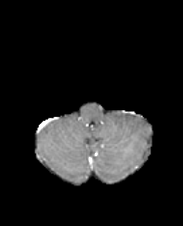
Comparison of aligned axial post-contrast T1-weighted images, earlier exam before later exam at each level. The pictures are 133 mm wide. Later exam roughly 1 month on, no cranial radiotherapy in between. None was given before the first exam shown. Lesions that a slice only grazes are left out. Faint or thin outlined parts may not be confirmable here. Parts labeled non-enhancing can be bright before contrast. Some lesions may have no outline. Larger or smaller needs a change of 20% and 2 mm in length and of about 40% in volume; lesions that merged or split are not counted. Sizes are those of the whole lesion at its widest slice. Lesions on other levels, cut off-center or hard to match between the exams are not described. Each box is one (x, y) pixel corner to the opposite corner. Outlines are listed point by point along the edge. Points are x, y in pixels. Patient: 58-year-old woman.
Level 1, earlier: lesion in the left medial cerebellum, 3 mm, box (100, 144) to (103, 148).
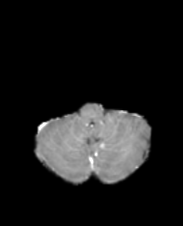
Level 1, later: the lesion in the left medial cerebellum is larger: 5 mm, previously 3 mm, outline 101,143 105,144 104,150 99,147 99,144.
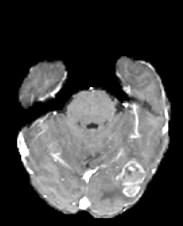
Level 2, earlier: lesion near the tentorium on the left, 29 mm, outline 131,158 137,158 143,165 147,178 140,186 139,194 134,198 128,198 123,193 123,188 120,183 118,182 114,184 114,177.
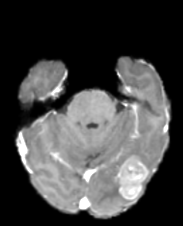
Level 2, later: the lesion near the tentorium on the left measures 35 mm against 29 mm before (volume 6.8 to 11 mL), outline 133,154 142,157 150,173 143,184 143,191 139,198 136,201 127,201 119,193 119,186 112,179 113,175 118,173 120,165.
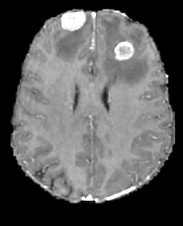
Level 3, earlier: lesion in the right frontal lobe, 20 mm, outline 67,11 84,11 86,13 86,23 82,28 76,31 62,28 61,17; lesion in the left frontal lobe, 22 mm, outline 122,41 132,42 134,54 132,58 127,61 117,61 114,57 116,55 114,54 114,48.
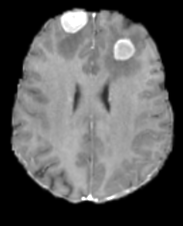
Level 3, later: the lesion in the right frontal lobe measures 22 mm, previously 20 mm (volume 2.9 to 3.8 mL), outline 73,9 88,12 88,24 73,36 62,29 59,18; the lesion in the left frontal lobe shows no clear change in size (21 mm, previously 22 mm), outline 120,39 129,39 135,47 135,54 128,61 116,61 113,54 113,48.
Outlined metastases on the whole exam: four earlier, four now. Their volume is 18 mL, previously 12 mL. Among the lesions described: one larger and one stable.